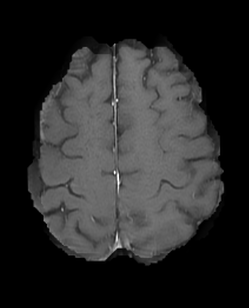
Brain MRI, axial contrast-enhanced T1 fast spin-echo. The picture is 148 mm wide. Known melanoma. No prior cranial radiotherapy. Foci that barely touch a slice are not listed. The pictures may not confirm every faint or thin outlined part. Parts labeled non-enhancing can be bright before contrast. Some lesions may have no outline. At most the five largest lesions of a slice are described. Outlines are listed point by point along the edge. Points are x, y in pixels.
Findings: There is an enhancing lesion in the paramedian frontoparietal region, measuring 7 × 2 mm. In the picture: outline (117, 176) (120, 179) (118, 188) (115, 186).
Impression: Metastasis in the paramedian frontoparietal region.